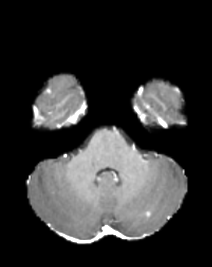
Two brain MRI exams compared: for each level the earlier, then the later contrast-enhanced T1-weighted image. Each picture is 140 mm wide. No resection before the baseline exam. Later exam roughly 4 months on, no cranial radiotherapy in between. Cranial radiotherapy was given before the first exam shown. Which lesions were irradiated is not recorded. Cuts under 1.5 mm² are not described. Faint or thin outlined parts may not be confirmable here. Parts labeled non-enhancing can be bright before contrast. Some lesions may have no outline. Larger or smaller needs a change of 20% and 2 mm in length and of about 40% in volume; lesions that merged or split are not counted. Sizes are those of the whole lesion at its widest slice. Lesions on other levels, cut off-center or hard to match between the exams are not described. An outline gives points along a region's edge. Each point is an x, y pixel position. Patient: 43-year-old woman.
Level 1, earlier: lesion in the left cerebellar hemisphere, 5 mm, outline 147,210 150,210 151,211 151,216 150,218 147,218 147,217 145,216 145,211.
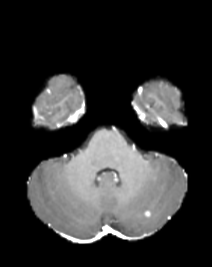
Level 1, later: the lesion in the left cerebellar hemisphere measures 6 mm against 5 mm before (volume 0.05 to 0.08 mL), outline 145,210 151,210 151,218 144,216.
Findings: Lesions described: one.